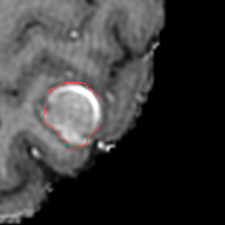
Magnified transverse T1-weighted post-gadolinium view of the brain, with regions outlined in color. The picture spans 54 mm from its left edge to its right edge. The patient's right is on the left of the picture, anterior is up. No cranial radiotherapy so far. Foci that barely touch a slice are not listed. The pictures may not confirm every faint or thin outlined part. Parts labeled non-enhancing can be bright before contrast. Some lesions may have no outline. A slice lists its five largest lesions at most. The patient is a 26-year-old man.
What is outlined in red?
An enhancing metastasis in the left parietal lobe measures 16 × 14 mm.